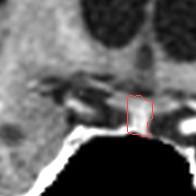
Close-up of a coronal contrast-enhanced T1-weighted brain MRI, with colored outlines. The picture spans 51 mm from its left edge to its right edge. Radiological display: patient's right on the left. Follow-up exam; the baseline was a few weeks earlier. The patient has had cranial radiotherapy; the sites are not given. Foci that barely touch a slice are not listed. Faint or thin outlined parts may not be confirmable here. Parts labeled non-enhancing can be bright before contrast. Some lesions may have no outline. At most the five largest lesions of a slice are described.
Red: tumor.
- A metastatic lesion near the midline measures 12 × 9 mm.